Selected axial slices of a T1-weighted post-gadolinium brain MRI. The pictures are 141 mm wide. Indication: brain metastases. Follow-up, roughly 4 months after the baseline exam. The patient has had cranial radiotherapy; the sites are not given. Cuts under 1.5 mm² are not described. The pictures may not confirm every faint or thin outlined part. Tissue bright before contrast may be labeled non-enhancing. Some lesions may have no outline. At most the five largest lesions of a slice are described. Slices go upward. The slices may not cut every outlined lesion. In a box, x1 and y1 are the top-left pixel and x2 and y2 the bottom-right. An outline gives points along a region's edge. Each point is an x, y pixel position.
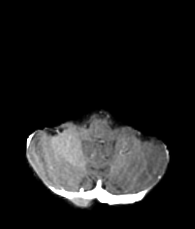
Slice 1: No metastasis recorded here.
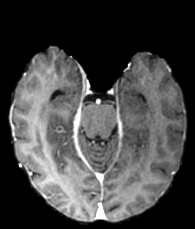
Slice 2: No metastasis recorded here.
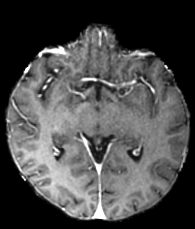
Slice 3: No metastasis is outlined at this level.
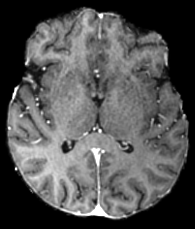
Slice 4: No lesion marked on this slice.
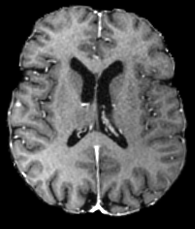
Slice 5: Enhancing lesion in the right frontoparietal region, 6 × 5 mm.
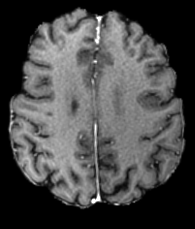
Slice 6: Faint lesion in the left frontoparietal region, 4 mm, box x1=159 y1=126 x2=163 y2=131.
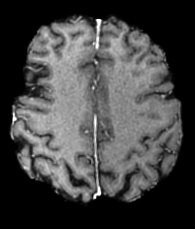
Slice 7: Enhancing lesion in the right frontal lobe, 4 mm.
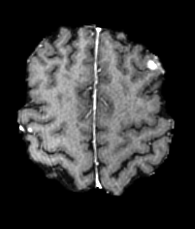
Slice 8: Metastasis in the right frontoparietal region, 5 mm.
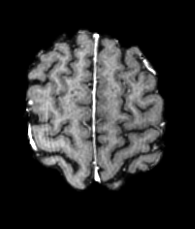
Slice 9: Enhancing nodule in the right frontal region, 5 mm.
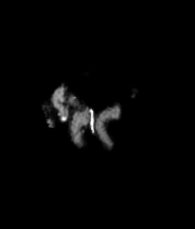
Slice 10: Enhancing nodule in the right frontal region, 6 × 4 mm.
- Six metastases are outlined on this exam, with a total volume of 0.19 mL.
- The largest by volume, 6 × 5 mm, is in the right frontoparietal region.